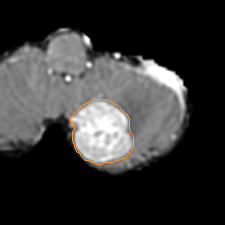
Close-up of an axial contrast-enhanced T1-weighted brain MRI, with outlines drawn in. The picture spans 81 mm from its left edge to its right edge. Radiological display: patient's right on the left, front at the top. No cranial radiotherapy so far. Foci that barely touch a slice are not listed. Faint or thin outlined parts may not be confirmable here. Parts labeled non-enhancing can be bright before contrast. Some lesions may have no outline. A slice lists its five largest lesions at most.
Orange: tumor.
{"lesion 1": "metastasis in the left cerebellar hemisphere, 25 × 23 mm"}